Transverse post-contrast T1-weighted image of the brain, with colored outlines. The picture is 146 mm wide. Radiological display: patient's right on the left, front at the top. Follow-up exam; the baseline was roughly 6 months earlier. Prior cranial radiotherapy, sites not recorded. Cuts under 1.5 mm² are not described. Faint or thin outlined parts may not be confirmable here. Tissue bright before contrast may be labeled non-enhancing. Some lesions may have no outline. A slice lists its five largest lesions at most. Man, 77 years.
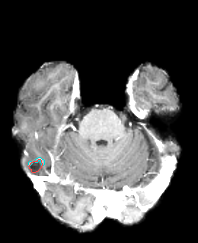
Cyan: tumor; red: surgical cavity.
A resection cavity of 11 × 8 mm lies in the right temporal lobe. In the right temporal lobe there is enhancement along the surgical cavity, 11 × 6 mm in two parts.